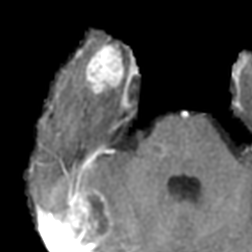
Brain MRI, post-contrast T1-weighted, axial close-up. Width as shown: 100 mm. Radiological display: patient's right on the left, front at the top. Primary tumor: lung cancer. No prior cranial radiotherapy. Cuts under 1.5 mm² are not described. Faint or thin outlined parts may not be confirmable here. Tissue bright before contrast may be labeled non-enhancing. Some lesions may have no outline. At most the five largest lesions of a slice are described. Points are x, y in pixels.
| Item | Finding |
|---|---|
| Lesion 1 | centrally non-enhancing metastasis near the tentorium on the right, 20 × 17 mm, non-enhancing center; (91, 212) |
| Lesion 2 | lesion in the right temporal lobe, 22 × 16 mm, with a part labeled non-enhancing; (104, 72) |
| Lesion 3 | lesion in the right posterior fossa, 6 × 5 mm, faint; (161, 151) |